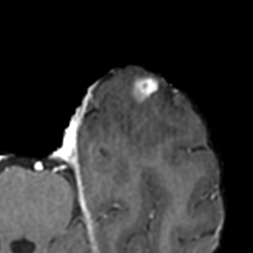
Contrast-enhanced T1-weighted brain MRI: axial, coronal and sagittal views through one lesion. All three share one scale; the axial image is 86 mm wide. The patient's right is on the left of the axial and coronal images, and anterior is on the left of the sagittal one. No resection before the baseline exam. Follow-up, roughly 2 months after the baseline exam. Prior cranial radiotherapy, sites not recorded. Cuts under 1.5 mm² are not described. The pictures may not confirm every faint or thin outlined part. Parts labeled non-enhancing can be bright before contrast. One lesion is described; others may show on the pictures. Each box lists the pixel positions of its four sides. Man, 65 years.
Axial: 11 × 9 mm, box left=131, top=75, right=160, bottom=105.
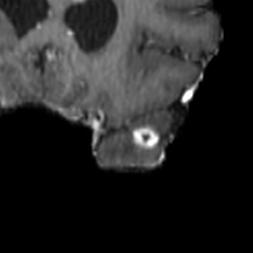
Coronal: 11 × 9 mm, box left=131, top=125, right=160, bottom=150.
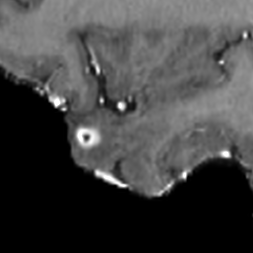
Sagittal: 10 × 9 mm, box left=75, top=125, right=103, bottom=150.
Findings: The images show an enhancing lesion in the left temporal lobe. It measures 11 × 9 mm in the axial plane and 9 mm in total height, with a volume of 0.39 mL.